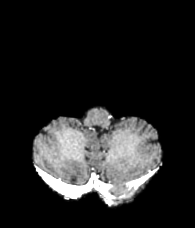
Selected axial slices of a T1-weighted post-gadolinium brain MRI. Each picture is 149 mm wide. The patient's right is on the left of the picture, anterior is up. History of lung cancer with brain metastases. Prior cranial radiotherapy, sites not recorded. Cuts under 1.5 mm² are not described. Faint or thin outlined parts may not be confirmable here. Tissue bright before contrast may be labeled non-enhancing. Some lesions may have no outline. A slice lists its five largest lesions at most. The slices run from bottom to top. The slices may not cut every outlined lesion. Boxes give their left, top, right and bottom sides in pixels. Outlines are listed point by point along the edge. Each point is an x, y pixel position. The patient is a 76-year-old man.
Slice 1: No metastasis is outlined at this level.
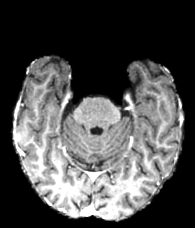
Slice 2: No lesion marked on this slice.
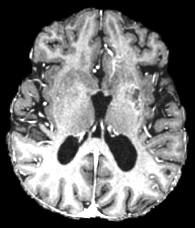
Slice 3: Lesion in the left deep gray matter, 25 × 11 mm.
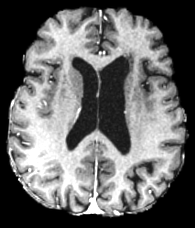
Slice 4: Lesion in the left subinsular region, 5 × 3 mm in two parts, parts at box left=131, top=95, right=133, bottom=97 and box left=131, top=99, right=134, bottom=102.
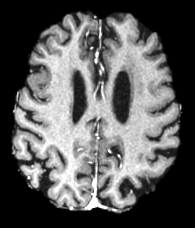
Slice 5: No metastasis is outlined at this level.
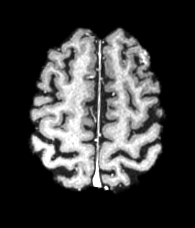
Slice 6: Metastasis in the left frontal lobe, 10 × 6 mm.
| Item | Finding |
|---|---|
| Metastases | 3, total 1.3 mL |
| Largest by volume | 25 × 11 mm in the left deep gray matter |